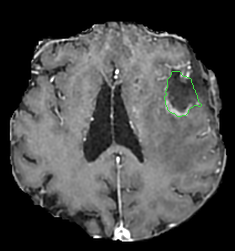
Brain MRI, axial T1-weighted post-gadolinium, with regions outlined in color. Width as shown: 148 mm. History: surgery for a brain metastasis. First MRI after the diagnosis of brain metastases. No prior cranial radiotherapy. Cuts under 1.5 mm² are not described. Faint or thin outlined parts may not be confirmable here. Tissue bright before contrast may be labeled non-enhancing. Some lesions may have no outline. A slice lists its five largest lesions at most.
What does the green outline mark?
Postoperative cavity in the left fronto-insular region, 28 × 21 mm.